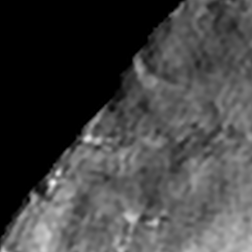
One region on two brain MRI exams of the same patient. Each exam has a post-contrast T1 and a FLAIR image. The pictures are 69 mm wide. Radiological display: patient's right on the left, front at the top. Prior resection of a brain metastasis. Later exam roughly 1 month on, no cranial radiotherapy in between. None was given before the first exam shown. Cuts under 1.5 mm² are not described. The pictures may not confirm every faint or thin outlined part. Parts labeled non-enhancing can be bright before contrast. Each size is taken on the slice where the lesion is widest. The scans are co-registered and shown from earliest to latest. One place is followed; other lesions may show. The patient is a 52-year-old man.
First exam: surgical cavity.
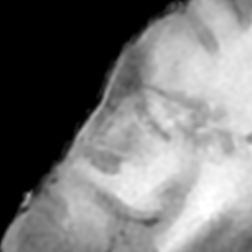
First exam, FLAIR image.
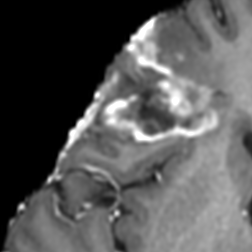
Second exam: 36 × 31 mm, 4.1 mL.
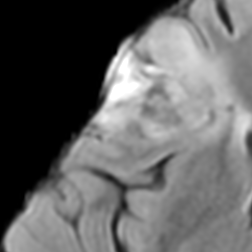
Second exam, FLAIR: edema 39 × 21 mm at this level, 11 mL in all.
- Enhancement along the surgical cavity in the right fronto-insular region is followed.
- On the second exam, it was not there before and measures 36 mm.